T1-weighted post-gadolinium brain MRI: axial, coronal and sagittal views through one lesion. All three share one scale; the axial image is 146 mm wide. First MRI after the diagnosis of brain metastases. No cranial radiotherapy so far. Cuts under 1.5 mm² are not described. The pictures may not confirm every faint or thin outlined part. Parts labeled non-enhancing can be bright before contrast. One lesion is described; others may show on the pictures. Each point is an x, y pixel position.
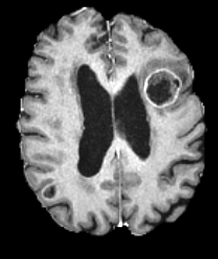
Axial: 28 × 26 mm, (161, 88).
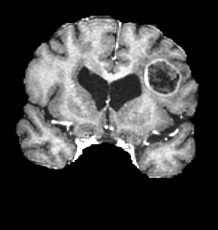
Coronal: 28 × 23 mm, (160, 76).
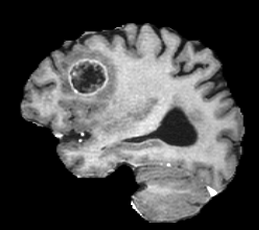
Sagittal: 28 × 26 mm, (86, 77).
The images show a ring-enhancing metastasis in the left frontal lobe. It measures 28 × 26 mm in the axial plane and 26 mm in total height, with a volume of 8.8 mL. The non-enhancing core makes up 57% of its volume.